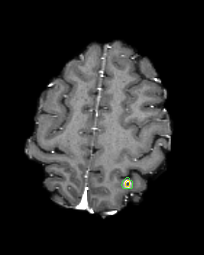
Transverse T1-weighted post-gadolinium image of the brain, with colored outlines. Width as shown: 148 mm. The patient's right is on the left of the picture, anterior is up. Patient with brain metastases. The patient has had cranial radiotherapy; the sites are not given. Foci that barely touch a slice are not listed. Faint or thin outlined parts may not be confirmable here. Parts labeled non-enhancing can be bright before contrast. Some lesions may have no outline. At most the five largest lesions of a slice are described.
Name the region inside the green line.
In the left parietal lobe there is an enhancing lesion, 8 × 8 mm. A non-enhancing core lies within it.
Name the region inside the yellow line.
The non-enhancing core, 4 mm.